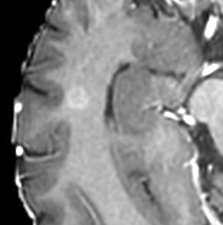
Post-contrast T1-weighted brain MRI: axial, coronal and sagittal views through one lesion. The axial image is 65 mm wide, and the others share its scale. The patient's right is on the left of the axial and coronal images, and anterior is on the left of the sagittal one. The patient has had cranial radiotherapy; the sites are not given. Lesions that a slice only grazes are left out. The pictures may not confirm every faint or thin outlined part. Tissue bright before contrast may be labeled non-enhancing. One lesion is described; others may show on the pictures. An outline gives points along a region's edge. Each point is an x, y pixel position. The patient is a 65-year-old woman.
Axial: 8 × 7 mm, faint, outline (73, 86) (83, 86) (89, 97) (89, 104) (84, 110) (72, 110) (67, 103) (67, 92).
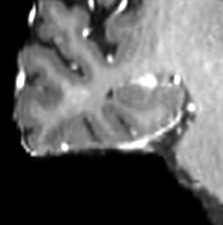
Coronal: 7 × 4 mm, outline (83, 86) (89, 93) (83, 103) (67, 100) (68, 91) (78, 91).
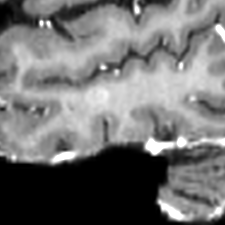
Sagittal: 7 × 4 mm, faint, outline (89, 91) (109, 91) (110, 96) (105, 103) (92, 103) (86, 100).
The images show a metastasis in the right temporal lobe. It measures 8 × 7 mm in the axial plane and 5 mm in total height, with a volume of 0.10 mL.